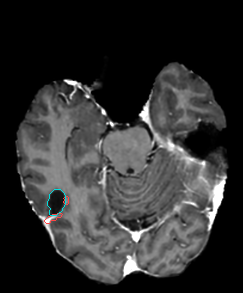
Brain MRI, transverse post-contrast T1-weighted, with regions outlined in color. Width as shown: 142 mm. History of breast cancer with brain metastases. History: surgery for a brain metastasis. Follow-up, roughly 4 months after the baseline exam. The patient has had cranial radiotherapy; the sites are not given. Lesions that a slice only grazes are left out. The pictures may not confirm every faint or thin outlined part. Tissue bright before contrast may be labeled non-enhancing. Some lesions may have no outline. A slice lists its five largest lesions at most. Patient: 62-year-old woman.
Red: tumor; cyan: surgical cavity.
There is a surgical cavity in the right temporal lobe, 16 × 10 mm on this slice. Enhancing tissue at the cavity margin in the right temporal lobe measures 20 × 6 mm in two parts.